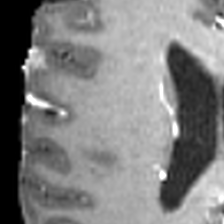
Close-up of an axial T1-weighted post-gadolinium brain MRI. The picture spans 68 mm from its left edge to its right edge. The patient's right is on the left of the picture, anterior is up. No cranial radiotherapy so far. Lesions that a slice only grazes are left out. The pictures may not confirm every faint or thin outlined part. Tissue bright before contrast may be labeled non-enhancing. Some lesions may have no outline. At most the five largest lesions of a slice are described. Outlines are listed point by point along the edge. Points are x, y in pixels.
- A metastasis, 9 × 7 mm, lies in the right frontal region. Position: outline 33,44 45,51 49,67 36,69 30,74 24,60 29,57.